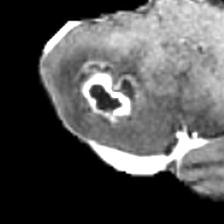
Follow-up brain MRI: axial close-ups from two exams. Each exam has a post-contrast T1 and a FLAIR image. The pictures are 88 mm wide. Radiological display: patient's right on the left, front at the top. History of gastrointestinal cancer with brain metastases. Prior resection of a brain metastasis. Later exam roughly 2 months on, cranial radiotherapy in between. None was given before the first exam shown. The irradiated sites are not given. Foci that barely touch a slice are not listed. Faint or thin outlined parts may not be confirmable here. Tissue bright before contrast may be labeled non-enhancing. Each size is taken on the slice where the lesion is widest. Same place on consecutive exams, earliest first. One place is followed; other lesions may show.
First exam: 30 × 11 mm, 1.5 mL in two parts.
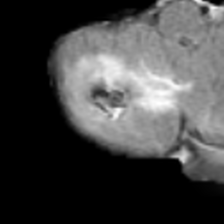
First exam, FLAIR: edema 50 × 32 mm at this level.
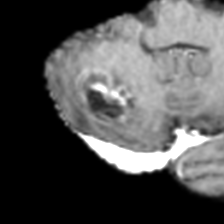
Second exam: 23 × 14 mm, 0.86 mL, faint.
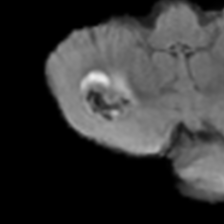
Second exam, FLAIR: edema 17 × 8 mm at this level.
Target: enhancing tissue at the cavity margin in the right cerebellar hemisphere. On the second exam, it has a volume of 0.86 mL, previously 1.5 mL.